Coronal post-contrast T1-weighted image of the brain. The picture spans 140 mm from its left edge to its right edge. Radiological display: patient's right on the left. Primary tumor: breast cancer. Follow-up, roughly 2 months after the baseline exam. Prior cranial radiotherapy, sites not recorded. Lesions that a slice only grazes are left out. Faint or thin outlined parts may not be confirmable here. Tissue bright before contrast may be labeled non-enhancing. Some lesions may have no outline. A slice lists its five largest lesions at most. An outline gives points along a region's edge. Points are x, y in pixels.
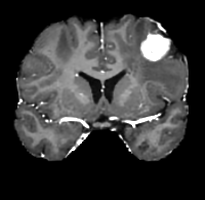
- An enhancing lesion in the left frontal lobe measures 22 × 20 mm. Position: outline 148,34 163,35 171,41 169,52 161,61 147,61 140,53 140,43.